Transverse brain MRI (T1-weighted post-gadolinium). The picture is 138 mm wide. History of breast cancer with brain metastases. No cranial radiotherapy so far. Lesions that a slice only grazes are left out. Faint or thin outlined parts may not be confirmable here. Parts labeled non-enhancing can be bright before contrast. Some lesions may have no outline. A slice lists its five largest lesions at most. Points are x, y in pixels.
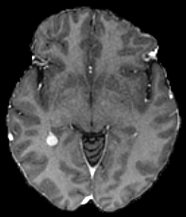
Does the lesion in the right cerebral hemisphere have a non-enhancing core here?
No non-enhancing core is outlined in it.
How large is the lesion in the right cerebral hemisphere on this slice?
About 10 × 9 mm.
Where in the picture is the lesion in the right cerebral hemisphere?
(51, 139).